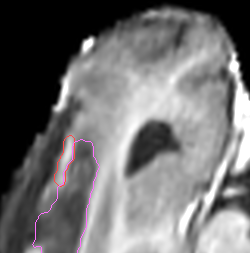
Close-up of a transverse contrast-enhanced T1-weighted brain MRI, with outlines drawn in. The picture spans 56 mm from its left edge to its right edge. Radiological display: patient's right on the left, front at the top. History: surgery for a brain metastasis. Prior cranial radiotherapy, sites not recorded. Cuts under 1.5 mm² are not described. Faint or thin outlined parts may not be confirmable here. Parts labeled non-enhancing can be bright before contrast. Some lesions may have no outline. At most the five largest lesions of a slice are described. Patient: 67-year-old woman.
Red: tumor; magenta: surgical cavity.
{"cavity": "in the right temporal lobe, 27 × 11 mm", "lesion 1": "enhancing tissue at the cavity margin in the right temporal lobe, 12 mm long and up to 3 mm thick"}